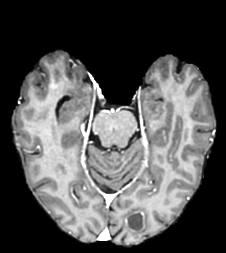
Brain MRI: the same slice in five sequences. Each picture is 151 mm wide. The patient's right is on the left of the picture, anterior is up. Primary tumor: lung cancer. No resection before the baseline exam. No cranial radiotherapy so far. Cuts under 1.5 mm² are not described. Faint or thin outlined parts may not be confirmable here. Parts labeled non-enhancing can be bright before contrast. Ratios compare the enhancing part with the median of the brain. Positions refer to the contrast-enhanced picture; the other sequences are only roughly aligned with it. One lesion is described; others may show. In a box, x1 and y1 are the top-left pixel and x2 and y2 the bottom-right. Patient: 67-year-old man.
Post-contrast T1-weighted image.
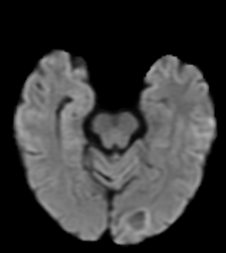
Diffusion-weighted image.
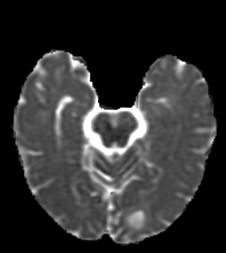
ADC map.
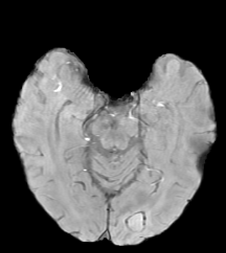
Susceptibility-weighted image.
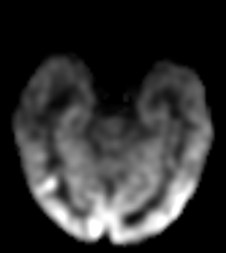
ASL perfusion image.
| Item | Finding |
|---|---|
| Lesion | lesion in the left occipital lobe, 16 × 16 mm; box x1=124 y1=211 x2=146 y2=232 |
| Susceptibility | no marked signal loss |